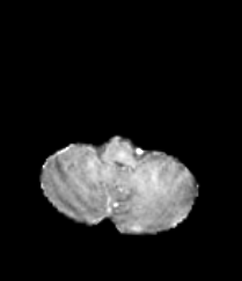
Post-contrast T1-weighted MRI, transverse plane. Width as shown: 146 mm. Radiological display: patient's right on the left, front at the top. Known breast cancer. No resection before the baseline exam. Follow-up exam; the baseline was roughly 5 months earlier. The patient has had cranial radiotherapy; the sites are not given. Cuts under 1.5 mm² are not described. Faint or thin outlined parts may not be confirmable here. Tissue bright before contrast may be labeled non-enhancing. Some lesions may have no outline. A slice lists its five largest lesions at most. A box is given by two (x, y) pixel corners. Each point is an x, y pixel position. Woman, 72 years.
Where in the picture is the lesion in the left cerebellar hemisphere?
Box (131, 221)-(143, 232).
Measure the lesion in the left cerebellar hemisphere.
About 8 × 6 mm.
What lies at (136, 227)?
In the left cerebellar hemisphere there is an enhancing lesion, 8 × 6 mm.